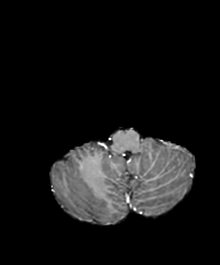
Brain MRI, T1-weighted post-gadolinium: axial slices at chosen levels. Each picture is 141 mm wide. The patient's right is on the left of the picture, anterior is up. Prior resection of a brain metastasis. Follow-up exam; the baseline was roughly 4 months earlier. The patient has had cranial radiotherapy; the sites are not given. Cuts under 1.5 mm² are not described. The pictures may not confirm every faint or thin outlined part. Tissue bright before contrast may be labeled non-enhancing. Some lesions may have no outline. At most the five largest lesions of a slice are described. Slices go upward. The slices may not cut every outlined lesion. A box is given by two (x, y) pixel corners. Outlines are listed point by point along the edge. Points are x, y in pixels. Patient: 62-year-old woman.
Slice 1: No lesion marked on this slice.
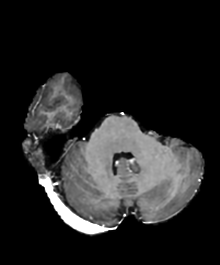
Slice 2: No metastasis recorded here.
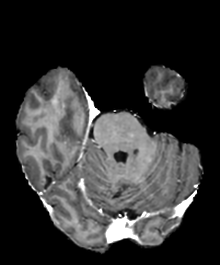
Slice 3: Enhancement along the surgical cavity in the right temporal lobe, 5 × 2 mm, outline (50, 187) (50, 190) (48, 190) (46, 192) (43, 192) (43, 190) (46, 190) (47, 189) (47, 188) (48, 188); enhancing tissue at the cavity margin in the right temporal lobe, 4 mm, box (51, 181)-(56, 185); surgical cavity in the right temporal lobe, 9 × 6 mm; outline (45, 176) (51, 177) (53, 179) (53, 182) (47, 190) (45, 190) (46, 182).
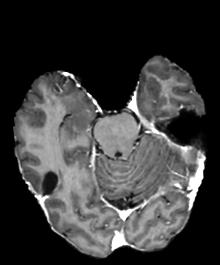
Slice 4: Enhancement along the surgical cavity in the right temporal lobe, 18 × 4 mm in three parts, parts at box (42, 195)-(49, 200) and box (55, 188)-(57, 191) and box (58, 179)-(61, 185); surgical cavity in the right temporal lobe, 17 × 10 mm; outline (47, 172) (56, 173) (58, 176) (58, 184) (51, 197) (47, 195) (43, 197) (41, 184).
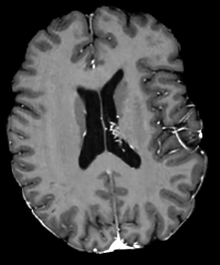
Slice 5: No metastasis is outlined at this level.
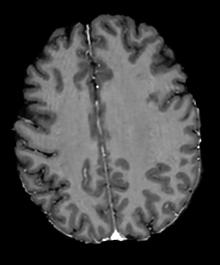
Slice 6: No lesion marked on this slice.
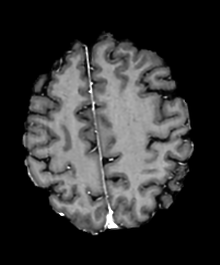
Slice 7: No metastasis recorded here.
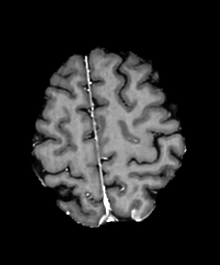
Slice 8: Enhancing nodule in the left parietal lobe, 7 × 4 mm, outline (132, 209) (138, 209) (134, 219) (130, 216).
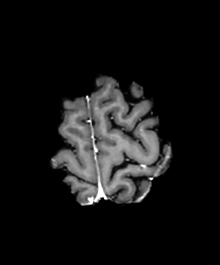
Slice 9: Metastasis in the left frontoparietal region, 5 mm, box (140, 164)-(146, 169).
Findings: The exam shows two outlined metastases, 0.06 mL in all. The largest by volume, 7 × 4 mm, is in the left parietal lobe. Surgical cavity in the right temporal lobe, 17 × 10 mm, with 0.28 mL of enhancing tissue at its margin.
Impression: Multiple brain metastases.